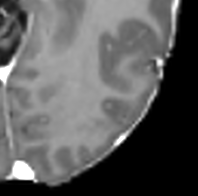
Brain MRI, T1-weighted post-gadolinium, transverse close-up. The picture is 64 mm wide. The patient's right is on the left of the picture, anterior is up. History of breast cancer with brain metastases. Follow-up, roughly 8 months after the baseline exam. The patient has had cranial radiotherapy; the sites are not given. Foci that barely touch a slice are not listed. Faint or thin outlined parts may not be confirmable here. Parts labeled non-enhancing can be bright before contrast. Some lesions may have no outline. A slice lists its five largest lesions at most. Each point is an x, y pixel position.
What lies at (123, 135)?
There is a plaque-like enhancing deposit over the left cerebral hemisphere, measuring 66 mm from end to end in five parts in the part shown.